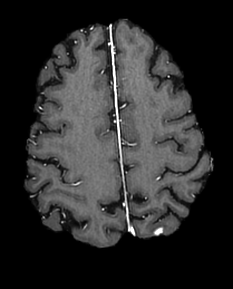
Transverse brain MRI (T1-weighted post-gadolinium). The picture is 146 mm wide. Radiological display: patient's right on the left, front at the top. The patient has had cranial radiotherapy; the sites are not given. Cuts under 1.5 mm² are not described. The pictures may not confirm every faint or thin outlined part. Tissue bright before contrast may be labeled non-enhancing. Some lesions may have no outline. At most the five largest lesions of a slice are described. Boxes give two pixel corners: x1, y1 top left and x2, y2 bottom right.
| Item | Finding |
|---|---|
| Lesion 1 | metastasis in the left parietal lobe, 7 × 6 mm; box x1=154 y1=226 x2=164 y2=237 |